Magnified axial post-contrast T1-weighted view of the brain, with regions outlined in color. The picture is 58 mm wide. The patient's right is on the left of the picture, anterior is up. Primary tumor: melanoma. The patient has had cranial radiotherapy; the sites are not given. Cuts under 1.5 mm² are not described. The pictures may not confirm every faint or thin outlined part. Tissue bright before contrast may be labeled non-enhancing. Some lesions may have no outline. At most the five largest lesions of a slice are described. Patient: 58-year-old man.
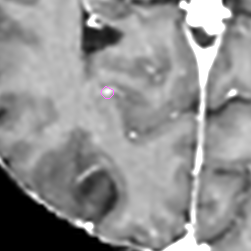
Magenta: tumor.
- An enhancing metastasis in the right parieto-occipital region measures 3 mm.